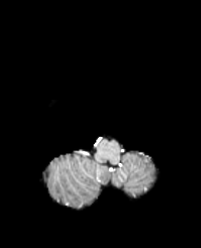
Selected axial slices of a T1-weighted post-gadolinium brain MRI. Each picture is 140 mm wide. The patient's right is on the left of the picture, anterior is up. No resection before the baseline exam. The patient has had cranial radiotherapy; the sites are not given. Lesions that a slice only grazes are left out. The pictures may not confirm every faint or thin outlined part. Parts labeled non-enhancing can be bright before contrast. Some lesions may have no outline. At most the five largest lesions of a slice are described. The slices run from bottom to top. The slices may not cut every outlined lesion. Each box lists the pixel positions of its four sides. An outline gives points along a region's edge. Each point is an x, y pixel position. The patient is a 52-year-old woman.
Slice 1: No metastasis is outlined at this level.
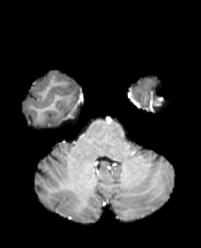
Slice 2: No lesion marked on this slice.
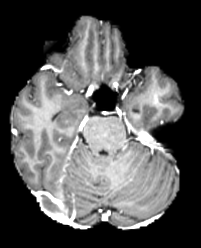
Slice 3: No metastasis is outlined at this level.
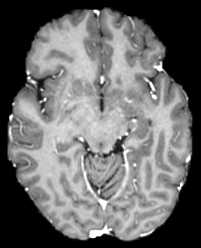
Slice 4: No metastasis is outlined at this level.
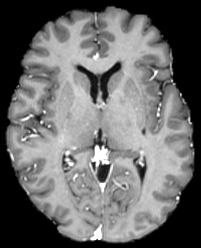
Slice 5: No lesion marked on this slice.
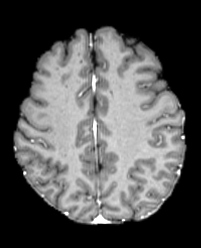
Slice 6: Enhancing lesion in the left parieto-occipital region, 3 mm.
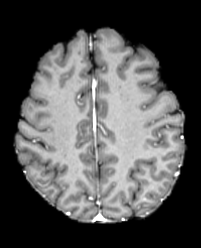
Slice 7: Metastasis in the left parieto-occipital region, 3 mm.
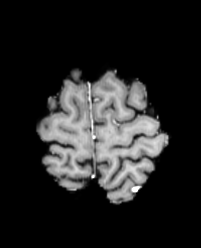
Slice 8: Faint lesion in the left frontal lobe, 5 mm, (113, 120).
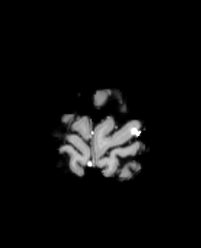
Slice 9: Enhancing lesion in the left frontoparietal region, 6 × 5 mm.
- Four metastases are outlined on this exam, with a total volume of 0.12 mL.
- The largest by volume, 6 × 5 mm, is in the left frontoparietal region.